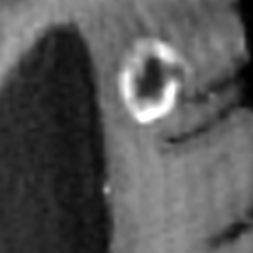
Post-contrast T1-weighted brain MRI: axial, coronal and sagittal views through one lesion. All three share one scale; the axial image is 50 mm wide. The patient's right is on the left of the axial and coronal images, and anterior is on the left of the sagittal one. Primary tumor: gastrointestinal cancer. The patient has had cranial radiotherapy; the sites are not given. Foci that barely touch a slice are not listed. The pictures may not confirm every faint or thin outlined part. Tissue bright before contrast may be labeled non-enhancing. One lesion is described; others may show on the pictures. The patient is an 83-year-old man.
Axial: 17 × 14 mm.
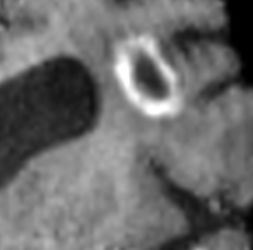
Coronal: 19 × 12 mm.
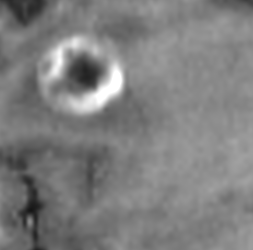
Sagittal: 18 × 18 mm.
The images show a metastatic lesion in the left frontal lobe. It measures 17 × 14 mm in the axial plane and 17 mm in total height, with a volume of 1.9 mL. About 23% of the lesion does not enhance.